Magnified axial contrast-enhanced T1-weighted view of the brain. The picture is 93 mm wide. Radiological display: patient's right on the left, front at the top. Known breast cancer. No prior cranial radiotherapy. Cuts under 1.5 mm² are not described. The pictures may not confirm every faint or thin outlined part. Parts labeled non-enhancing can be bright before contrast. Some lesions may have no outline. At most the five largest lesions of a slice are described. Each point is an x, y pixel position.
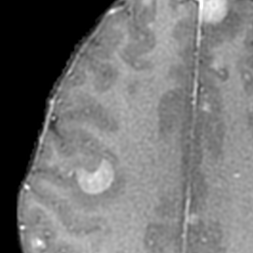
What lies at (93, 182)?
In the right frontal lobe there is a metastatic lesion, 15 × 14 mm.